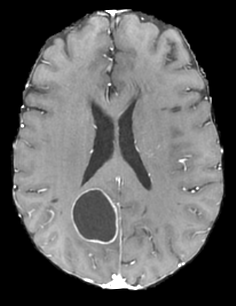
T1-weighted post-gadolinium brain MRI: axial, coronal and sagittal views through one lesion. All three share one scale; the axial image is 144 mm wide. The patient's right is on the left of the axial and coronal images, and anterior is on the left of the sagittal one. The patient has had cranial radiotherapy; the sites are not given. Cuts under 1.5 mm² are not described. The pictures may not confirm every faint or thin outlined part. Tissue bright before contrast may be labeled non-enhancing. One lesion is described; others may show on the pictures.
Axial: 38 × 30 mm.
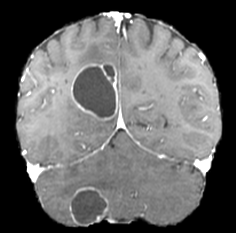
Coronal: 37 × 33 mm.
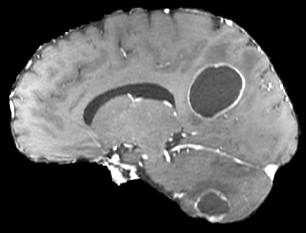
Sagittal: 39 × 32 mm.
Findings: The images show a largely non-enhancing metastasis in the right parieto-occipital region. It measures 38 × 30 mm in the axial plane and 36 mm in total height, with a volume of 20 mL. The non-enhancing core makes up 63% of its volume.